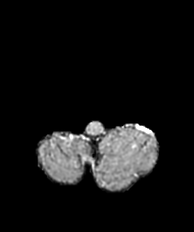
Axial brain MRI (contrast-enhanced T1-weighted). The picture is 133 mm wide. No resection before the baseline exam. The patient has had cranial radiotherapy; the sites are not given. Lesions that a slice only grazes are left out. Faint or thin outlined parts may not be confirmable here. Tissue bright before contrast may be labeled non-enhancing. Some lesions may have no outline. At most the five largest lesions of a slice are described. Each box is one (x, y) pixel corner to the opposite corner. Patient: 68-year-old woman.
An enhancing metastasis, 5 mm, lies in the left cerebellar hemisphere. Location in the picture: box (131, 143) to (137, 150).